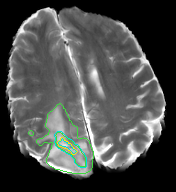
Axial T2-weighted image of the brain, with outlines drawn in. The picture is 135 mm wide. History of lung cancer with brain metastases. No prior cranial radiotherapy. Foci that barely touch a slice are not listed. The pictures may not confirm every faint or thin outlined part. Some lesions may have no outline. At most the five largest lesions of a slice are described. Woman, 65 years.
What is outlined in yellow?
There is a surgical cavity in the right parieto-occipital region, 16 × 8 mm on this slice.
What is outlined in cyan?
Outlined tumor tissue, 34 mm long and up to 9 mm thick, lies in the right frontoparietal region.
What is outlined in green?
Edema, covering 9.7 cm² of this slice.